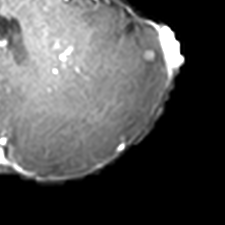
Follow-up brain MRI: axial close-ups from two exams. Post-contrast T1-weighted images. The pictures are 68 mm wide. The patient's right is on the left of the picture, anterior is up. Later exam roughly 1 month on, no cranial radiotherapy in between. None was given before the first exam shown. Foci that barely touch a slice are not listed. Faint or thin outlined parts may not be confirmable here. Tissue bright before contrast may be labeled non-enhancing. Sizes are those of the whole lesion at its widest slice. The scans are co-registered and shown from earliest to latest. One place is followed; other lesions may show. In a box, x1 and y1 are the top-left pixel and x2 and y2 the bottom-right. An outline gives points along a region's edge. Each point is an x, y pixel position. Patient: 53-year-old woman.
First exam: 4 mm, 0.02 mL, box x1=142 y1=50 x2=154 y2=62.
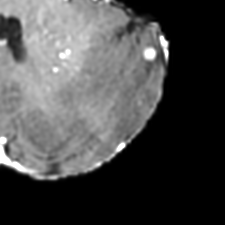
Second exam: 5 × 5 mm, 0.04 mL, outline 147,45 157,50 157,60 143,60 141,50.
The images follow a metastasis in the left cerebellar hemisphere. On the second exam, it measures 5 mm against 4 mm before (volume 0.02 to 0.04 mL).